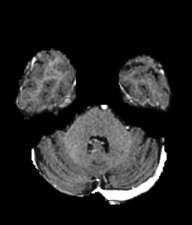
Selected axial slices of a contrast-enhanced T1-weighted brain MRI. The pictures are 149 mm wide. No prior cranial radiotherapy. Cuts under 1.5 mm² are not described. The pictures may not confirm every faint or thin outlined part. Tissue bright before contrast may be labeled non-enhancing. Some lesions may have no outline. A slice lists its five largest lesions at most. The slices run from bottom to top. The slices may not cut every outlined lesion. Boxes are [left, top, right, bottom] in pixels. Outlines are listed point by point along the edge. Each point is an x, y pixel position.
Slice 1: No metastasis is outlined at this level.
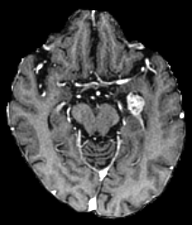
Slice 2: Metastasis in the left cerebral hemisphere, 20 × 16 mm.
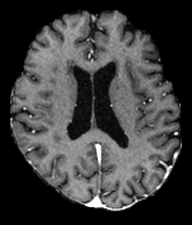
Slice 3: No metastasis recorded here.
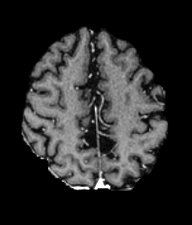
Slice 4: No lesion marked on this slice.
One metastasis of 20 × 16 mm (1.8 mL) lies in the left cerebral hemisphere.